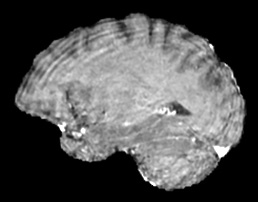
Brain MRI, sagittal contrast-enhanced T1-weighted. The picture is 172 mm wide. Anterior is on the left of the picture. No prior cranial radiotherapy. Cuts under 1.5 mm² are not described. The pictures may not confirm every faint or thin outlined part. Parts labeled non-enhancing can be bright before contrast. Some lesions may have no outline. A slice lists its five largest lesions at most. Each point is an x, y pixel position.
- There is a thin, surface-based enhancing metastasis over the left parieto-occipital region, measuring 4 mm. Location in the picture: (231, 73).